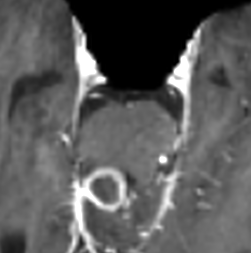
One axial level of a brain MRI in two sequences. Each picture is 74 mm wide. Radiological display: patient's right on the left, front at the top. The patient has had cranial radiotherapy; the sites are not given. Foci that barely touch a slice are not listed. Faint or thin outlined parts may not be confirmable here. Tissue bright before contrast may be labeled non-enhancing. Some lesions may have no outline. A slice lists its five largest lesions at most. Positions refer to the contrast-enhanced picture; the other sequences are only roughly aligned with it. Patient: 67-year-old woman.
T1-weighted post-gadolinium image.
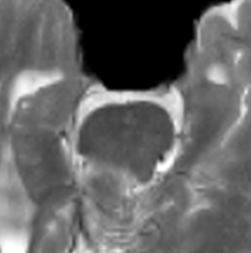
T2-weighted image.
Findings: In the right posterior fossa there is an enhancing metastasis, 16 × 14 mm. It has a non-enhancing center. T2/FLAIR-bright signal around it, in keeping with edema, spans 22 × 17 mm.
Impression: Enhancing lesion in the right posterior fossa.